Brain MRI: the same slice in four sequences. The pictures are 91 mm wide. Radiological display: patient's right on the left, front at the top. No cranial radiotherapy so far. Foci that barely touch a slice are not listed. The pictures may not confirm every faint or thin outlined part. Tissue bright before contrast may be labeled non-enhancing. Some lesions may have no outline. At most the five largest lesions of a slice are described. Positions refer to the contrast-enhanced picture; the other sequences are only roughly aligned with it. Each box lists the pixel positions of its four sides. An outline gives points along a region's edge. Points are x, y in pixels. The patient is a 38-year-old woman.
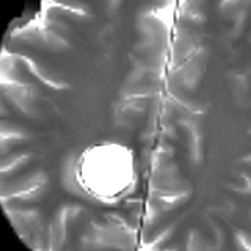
T2-weighted image.
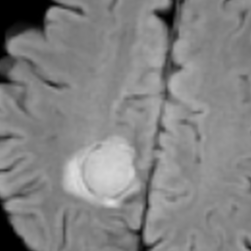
T2 FLAIR image.
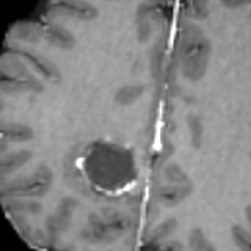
Post-contrast T1-weighted image.
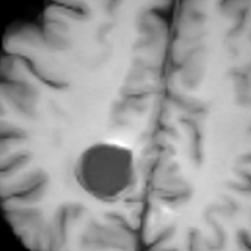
Unenhanced T1-weighted image.
{"cavity": "in the right cerebral hemisphere, 21 × 18 mm, edema 28 × 18 mm; box left=82, top=140, right=137, bottom=191", "lesion 1": "enhancement along the surgical cavity in the right cerebral hemisphere, 24 × 21 mm in two parts, faint, touched by the same edema; parts at outline (87, 151) (90, 151) (90, 156) (83, 161) (83, 168) (88, 172) (89, 178) (93, 183) (100, 188) (114, 190) (130, 183) (136, 178) (137, 187) (133, 193) (131, 195) (122, 195) (119, 197) (106, 197) (98, 194) (93, 189) (88, 188) (83, 183) (82, 177) (79, 175) (75, 165) (75, 160) and outline (105, 136) (112, 136) (117, 140) (120, 140) (123, 144) (132, 146) (134, 155) (131, 152) (124, 150) (121, 146) (104, 141) (103, 138)"}